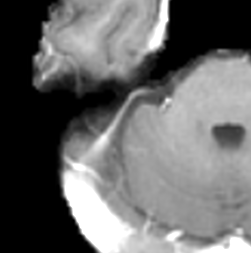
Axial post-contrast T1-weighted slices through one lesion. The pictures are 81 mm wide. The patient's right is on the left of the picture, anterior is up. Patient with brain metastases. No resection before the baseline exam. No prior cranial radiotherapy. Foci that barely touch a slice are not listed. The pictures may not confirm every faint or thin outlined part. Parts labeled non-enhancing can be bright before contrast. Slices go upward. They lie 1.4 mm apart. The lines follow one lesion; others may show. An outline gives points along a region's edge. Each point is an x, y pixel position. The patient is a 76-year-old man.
Slice 1: the lesion has no outline here.
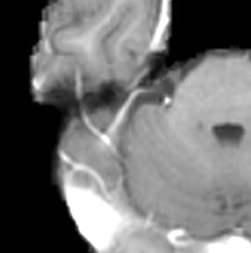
Slice 2: 12 × 12 mm, with a non-enhancing core, outline 74,163 87,163 101,177 99,190 91,198 68,192 64,186 64,177.
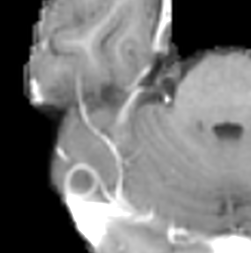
Slice 3: 14 × 12 mm, with a non-enhancing core, outline 74,163 91,163 99,171 101,184 91,198 71,200 64,193 66,171.
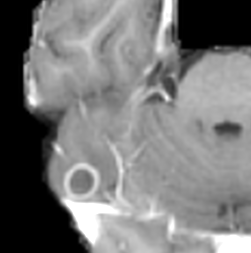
Slice 4: 14 × 12 mm, with a non-enhancing core, outline 74,162 91,162 99,171 102,184 93,199 66,198 63,177.
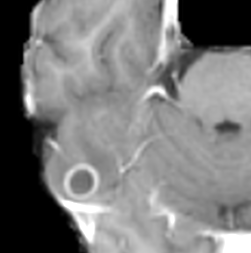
Slice 5: 13 × 12 mm, with a non-enhancing core, outline 76,163 94,166 101,179 99,190 85,200 75,200 64,191 66,171.
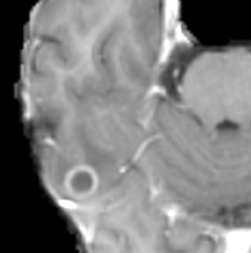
Slice 6: 12 × 11 mm, with a non-enhancing core, outline 75,165 90,165 99,173 99,190 87,198 72,198 66,192 66,173.
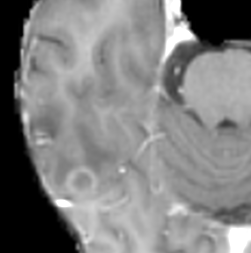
Slice 7: 9 × 8 mm, faint, outline 80,170 91,172 94,184 86,193 74,194 65,180.
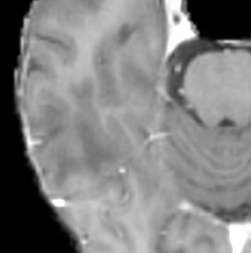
Slice 8: 5 × 4 mm, faint, outline 76,176 85,176 89,184 75,188 73,179.
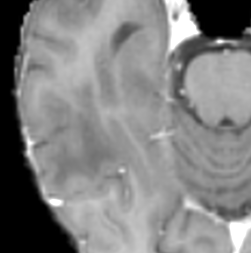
Slice 9: the lesion has no outline here.
The images show a ring-enhancing lesion in the right temporal lobe. It measures 14 × 12 mm in the axial plane and 10 mm in total height, with a volume of 0.83 mL. The non-enhancing core makes up 36% of its volume.